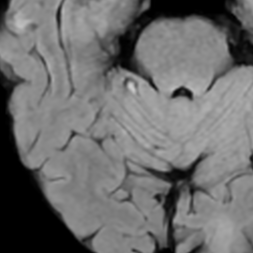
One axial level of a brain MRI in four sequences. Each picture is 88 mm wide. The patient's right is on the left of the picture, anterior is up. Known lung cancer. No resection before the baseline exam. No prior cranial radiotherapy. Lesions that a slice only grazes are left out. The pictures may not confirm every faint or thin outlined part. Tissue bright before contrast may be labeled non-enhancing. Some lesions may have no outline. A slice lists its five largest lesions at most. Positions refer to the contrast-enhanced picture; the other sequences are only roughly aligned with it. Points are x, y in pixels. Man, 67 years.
T2 FLAIR image.
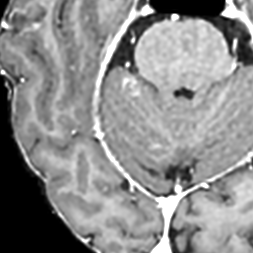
T1-weighted post-gadolinium image.
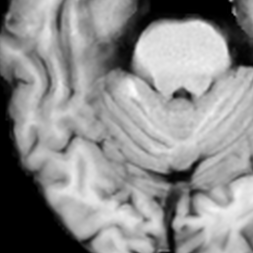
Unenhanced T1-weighted image.
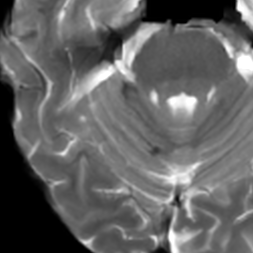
T2-weighted image.
- In the right temporal lobe there is a ring-enhancing lesion, 15 × 11 mm. It is ring-enhancing. In the picture: (29, 20).
- An enhancing lesion near the tentorium on the right measures 8 × 7 mm. A non-enhancing core lies within it. In the picture: (129, 84).
- An enhancing lesion in the right medial cerebellum measures 4 mm. There is no edema around it at this level. In the picture: (153, 146).